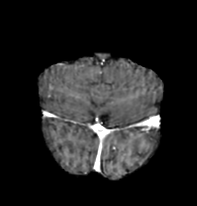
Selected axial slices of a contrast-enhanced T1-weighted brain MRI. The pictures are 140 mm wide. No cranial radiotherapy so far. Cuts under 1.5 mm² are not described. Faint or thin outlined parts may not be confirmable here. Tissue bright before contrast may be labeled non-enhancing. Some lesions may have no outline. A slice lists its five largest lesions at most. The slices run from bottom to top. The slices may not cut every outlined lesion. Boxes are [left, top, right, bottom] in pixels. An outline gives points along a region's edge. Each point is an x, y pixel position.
Slice 1: No metastasis is outlined at this level.
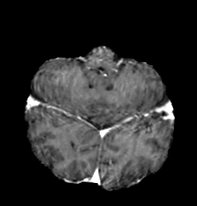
Slice 2: No lesion marked on this slice.
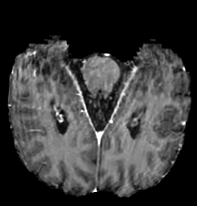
Slice 3: No metastasis is outlined at this level.
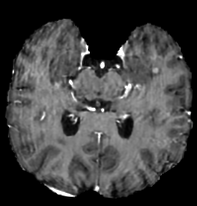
Slice 4: Enhancing metastasis in the left temporal lobe, 6 × 6 mm.
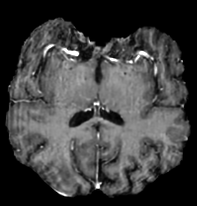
Slice 5: Enhancing tissue at the cavity margin over the right frontoparietal region, 13 mm long and up to 3 mm thick.
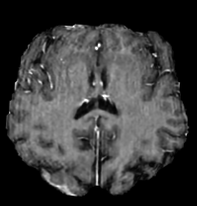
Slice 6: Metastasis in the right parietal lobe, 8 × 5 mm; enhancing tissue at the cavity margin over the right frontoparietal region, 19 mm from end to end in two parts.
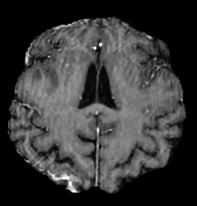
Slice 7: Enhancement along the surgical cavity over the right frontoparietal region, 32 mm from end to end in three parts; surgical cavity in the right frontoparietal region, 7 × 4 mm.
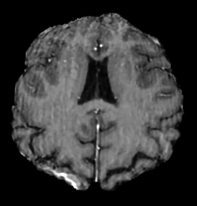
Slice 8: Enhancement along the surgical cavity over the right frontoparietal region, 29 mm long and up to 4 mm thick; surgical cavity in the right frontoparietal region, 11 × 8 mm; surgical cavity in the right frontoparietal region, 4 mm.
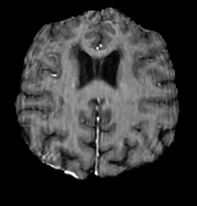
Slice 9: Enhancement along the surgical cavity over the right frontoparietal region, 23 mm long and up to 3 mm thick.
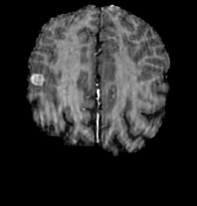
Slice 10: Metastasis in the right frontal lobe, 12 × 10 mm.
{"metastases": "3, total 0.70 mL", "largest by volume": "12 × 10 mm in the right frontal lobe", "cavity": "in the right frontoparietal region, 11 × 8 mm, with no outlined tumor touching it", "cavity 2": "in the right frontoparietal region, 8 × 6 mm, with 1.5 mL of enhancing tissue at its margin"}